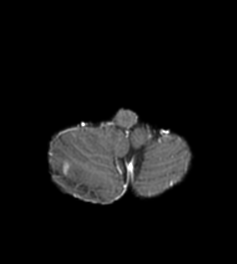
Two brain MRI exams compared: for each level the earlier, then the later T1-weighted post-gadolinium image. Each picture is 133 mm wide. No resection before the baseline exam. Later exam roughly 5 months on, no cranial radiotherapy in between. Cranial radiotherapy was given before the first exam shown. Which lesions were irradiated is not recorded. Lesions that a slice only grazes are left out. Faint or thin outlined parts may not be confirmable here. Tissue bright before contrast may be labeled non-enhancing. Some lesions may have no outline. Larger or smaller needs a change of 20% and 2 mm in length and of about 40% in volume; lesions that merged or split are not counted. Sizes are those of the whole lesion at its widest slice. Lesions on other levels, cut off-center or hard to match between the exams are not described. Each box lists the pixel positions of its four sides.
Level 1, earlier: lesion in the right cerebellar hemisphere, 9 mm, box left=62, top=159, right=70, bottom=176.
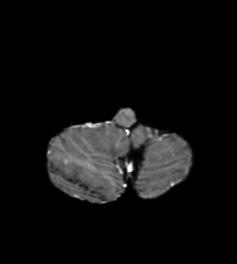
Level 1, later: the lesion in the right cerebellar hemisphere has shrunk from 9 to 4 mm (volume 0.08 to 0.02 mL), box left=63, top=158, right=69, bottom=165.
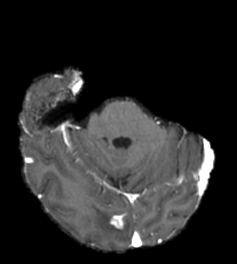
Level 2, earlier: lesion in the right occipital lobe, 10 mm, box left=108, top=215, right=126, bottom=231.
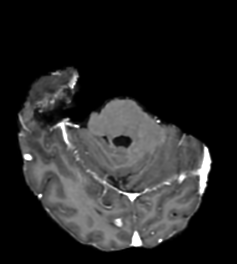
Level 2, later: the lesion in the right occipital lobe has shrunk from 10 to 6 mm (volume 0.44 to 0.10 mL), box left=113, top=218, right=122, bottom=227.
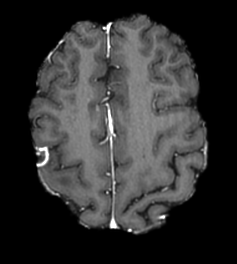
Level 3, earlier: lesion in the right frontal lobe, 13 mm, box left=35, top=147, right=50, bottom=168.
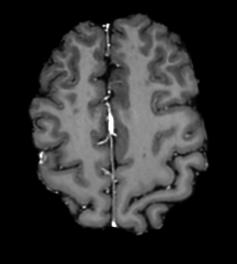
Level 3, later: the lesion in the right frontal lobe has shrunk from 13 to 8 mm, box left=38, top=151, right=47, bottom=164.
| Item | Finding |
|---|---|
| Changes | three smaller |